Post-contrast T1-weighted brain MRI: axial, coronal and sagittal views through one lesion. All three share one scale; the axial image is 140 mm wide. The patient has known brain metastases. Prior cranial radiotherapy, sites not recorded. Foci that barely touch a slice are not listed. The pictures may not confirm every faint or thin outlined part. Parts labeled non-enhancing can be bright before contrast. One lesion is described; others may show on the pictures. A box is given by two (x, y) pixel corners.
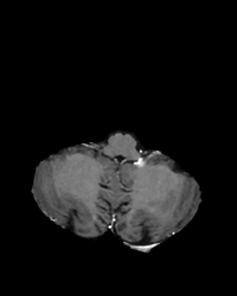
Axial: 7 × 6 mm, box (134, 158)-(146, 168).
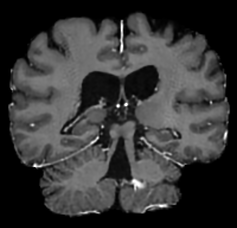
Coronal: 10 × 6 mm, box (131, 178)-(146, 190).
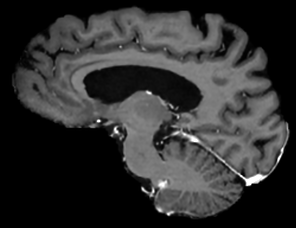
Sagittal: 8 × 6 mm, box (158, 179)-(168, 191).
The images show an enhancing lesion in the left posterior fossa. It measures 7 × 6 mm in the axial plane and 8 mm in total height, with a volume of 0.12 mL.